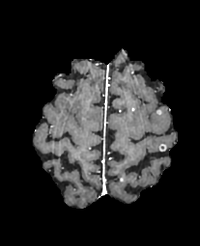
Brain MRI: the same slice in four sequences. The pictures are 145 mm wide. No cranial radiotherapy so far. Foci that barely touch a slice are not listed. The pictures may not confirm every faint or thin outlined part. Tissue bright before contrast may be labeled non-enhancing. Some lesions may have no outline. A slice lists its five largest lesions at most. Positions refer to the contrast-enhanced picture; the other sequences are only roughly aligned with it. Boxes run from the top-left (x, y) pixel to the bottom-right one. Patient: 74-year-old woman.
Contrast-enhanced T1-weighted image.
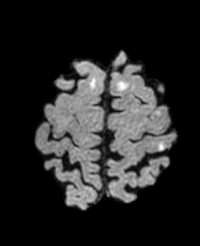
T2 FLAIR image.
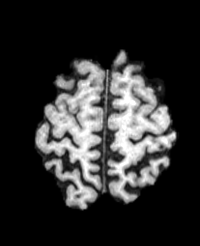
Pre-contrast T1-weighted image.
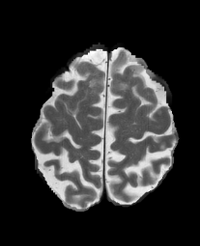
T2-weighted image.
Four lesions are outlined on this slice. An enhancing nodule, 4 mm, lies in the left parietal lobe. Position: box (120, 178) to (124, 183). An enhancing lesion, 4 mm, lies in the left frontal lobe. Position: box (132, 107) to (135, 112). In the left frontal lobe there is an enhancing nodule, 5 mm. Position: box (156, 109) to (162, 115). An enhancing metastasis, 7 × 7 mm, lies in the left frontoparietal region. Position: box (158, 144) to (167, 152).